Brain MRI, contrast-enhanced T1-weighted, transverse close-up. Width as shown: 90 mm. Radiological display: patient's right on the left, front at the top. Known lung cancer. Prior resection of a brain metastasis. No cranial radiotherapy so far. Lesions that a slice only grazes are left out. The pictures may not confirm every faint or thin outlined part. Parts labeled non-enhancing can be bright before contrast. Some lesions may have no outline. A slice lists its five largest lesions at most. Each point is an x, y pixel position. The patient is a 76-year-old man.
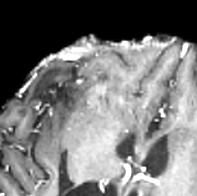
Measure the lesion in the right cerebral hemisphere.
About 2 mm.
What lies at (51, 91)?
Enhancement along the surgical cavity, 2 mm, lies in the right cerebral hemisphere.